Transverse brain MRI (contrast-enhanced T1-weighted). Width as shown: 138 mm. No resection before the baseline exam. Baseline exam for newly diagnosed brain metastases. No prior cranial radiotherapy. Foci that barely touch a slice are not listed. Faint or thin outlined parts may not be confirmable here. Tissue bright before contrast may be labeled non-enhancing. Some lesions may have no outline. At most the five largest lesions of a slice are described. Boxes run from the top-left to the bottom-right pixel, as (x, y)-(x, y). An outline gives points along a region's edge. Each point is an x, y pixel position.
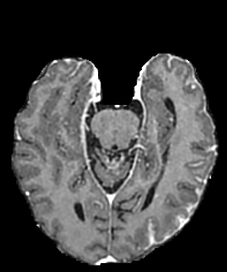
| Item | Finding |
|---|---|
| Outlined lesions | 8 |
| Lesion 1 | enhancing metastasis in the right temporal lobe, 3 mm; box (66, 59)-(71, 63) |
| Lesion 2 | sheet-like enhancing lesion over the right temporal region, 10 mm from end to end in two parts; parts at outline (73, 71) (76, 71) (76, 73) (72, 76) (71, 73) and outline (78, 62) (81, 62) (81, 65) (79, 69) (76, 69) |
| Lesion 3 | metastasis in the right temporal region, 5 mm; outline (92, 77) (94, 81) (87, 84) |
| Lesion 4 | thin, surface-based enhancing metastasis over the left cerebral hemisphere, 120 mm from end to end in 17 parts; largest parts at outline (149, 219) (152, 222) (152, 229) (155, 232) (155, 240) (158, 243) (145, 250) (145, 247) (149, 246) and outline (176, 216) (189, 218) (187, 224) (185, 224) (179, 230) (175, 223) and outline (196, 202) (198, 202) (198, 205) (195, 208) (194, 208) (191, 211) (193, 213) (190, 216) (187, 212) (186, 207) (189, 203) (194, 204) |
| Lesion 5 | enhancing lesion in the left temporal lobe, 4 mm; box (193, 164)-(199, 166) |